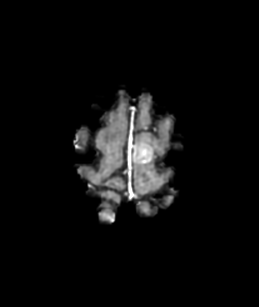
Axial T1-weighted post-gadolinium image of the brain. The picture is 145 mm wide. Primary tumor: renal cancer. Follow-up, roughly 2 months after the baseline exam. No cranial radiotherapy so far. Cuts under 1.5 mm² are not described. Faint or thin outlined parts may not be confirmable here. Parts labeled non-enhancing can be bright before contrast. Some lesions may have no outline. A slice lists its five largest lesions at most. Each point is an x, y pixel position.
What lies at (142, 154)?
An enhancing lesion, 14 × 13 mm, lies in the left frontal lobe.
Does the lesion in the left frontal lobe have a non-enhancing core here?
No non-enhancing core is outlined in it.
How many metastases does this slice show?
One: 14 × 13 mm in the left frontal lobe.